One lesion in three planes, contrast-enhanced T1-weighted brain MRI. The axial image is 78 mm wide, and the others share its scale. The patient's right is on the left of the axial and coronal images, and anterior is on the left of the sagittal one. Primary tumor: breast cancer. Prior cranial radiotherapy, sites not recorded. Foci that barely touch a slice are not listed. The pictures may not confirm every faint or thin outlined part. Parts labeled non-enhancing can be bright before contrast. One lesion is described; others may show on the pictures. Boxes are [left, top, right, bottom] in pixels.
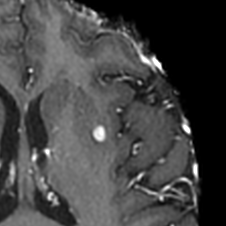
Axial: 7 × 5 mm, box [93, 125, 107, 143].
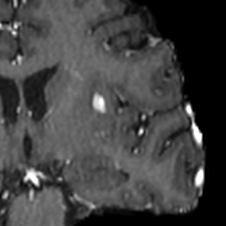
Coronal: 9 × 5 mm, box [92, 91, 107, 115].
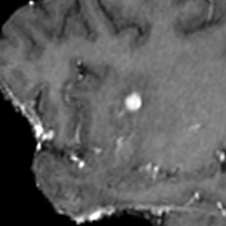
Sagittal: 8 × 6 mm, box [125, 91, 142, 111].
The images show an enhancing nodule in the left deep gray matter. It measures 7 × 5 mm in the axial plane and 8 mm in total height, with a volume of 0.13 mL.